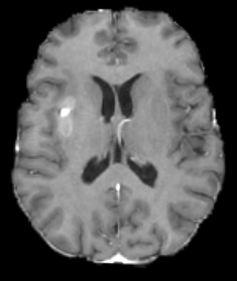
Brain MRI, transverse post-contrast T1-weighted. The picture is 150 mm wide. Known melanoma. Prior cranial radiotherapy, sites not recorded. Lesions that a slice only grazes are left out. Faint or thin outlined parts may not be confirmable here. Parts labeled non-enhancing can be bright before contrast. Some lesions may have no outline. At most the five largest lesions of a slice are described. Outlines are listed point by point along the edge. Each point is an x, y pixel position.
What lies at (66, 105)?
A metastasis in the right cerebral hemisphere measures 26 × 12 mm. It has a part labeled non-enhancing.
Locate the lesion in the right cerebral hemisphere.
Outline 67,96 75,97 77,102 72,111 72,123 74,125 72,133 69,137 64,137 58,130 58,104 63,97.
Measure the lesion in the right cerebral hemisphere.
About 26 × 12 mm.